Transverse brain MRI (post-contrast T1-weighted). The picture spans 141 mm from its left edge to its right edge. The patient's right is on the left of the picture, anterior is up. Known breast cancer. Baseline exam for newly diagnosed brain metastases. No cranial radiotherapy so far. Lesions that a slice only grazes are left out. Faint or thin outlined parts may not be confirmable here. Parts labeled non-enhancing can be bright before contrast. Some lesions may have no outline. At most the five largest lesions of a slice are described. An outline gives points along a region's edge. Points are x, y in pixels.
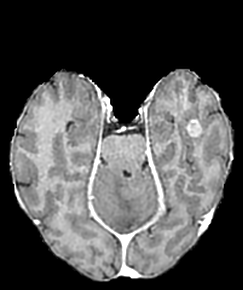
There is an enhancing metastasis in the left temporal lobe, measuring 12 × 10 mm. Position: outline (192, 118) (200, 120) (202, 123) (203, 132) (199, 137) (191, 138) (186, 131) (186, 125).